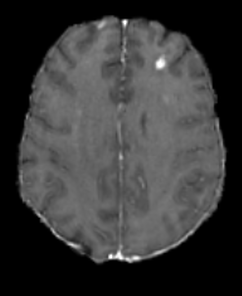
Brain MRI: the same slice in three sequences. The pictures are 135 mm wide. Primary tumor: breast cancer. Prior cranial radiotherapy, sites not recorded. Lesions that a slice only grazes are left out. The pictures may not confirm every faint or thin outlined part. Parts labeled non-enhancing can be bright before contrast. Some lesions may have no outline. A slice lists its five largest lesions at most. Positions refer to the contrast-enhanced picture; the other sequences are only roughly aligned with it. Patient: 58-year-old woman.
Post-contrast T1-weighted image.
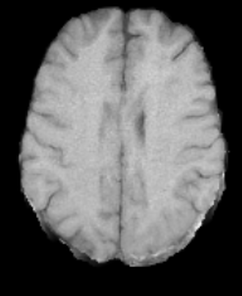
Pre-contrast T1-weighted image.
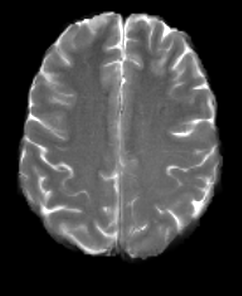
T2-weighted image.
This slice shows two metastases. An enhancing nodule in the right frontal lobe measures 8 × 6 mm. Bright T2/FLAIR signal (edema or treatment change) of 11 × 7 mm is outlined beside it. In the left frontal lobe there is an enhancing lesion, 10 × 7 mm. Edema of 11 × 5 mm is outlined next to it on this slice.